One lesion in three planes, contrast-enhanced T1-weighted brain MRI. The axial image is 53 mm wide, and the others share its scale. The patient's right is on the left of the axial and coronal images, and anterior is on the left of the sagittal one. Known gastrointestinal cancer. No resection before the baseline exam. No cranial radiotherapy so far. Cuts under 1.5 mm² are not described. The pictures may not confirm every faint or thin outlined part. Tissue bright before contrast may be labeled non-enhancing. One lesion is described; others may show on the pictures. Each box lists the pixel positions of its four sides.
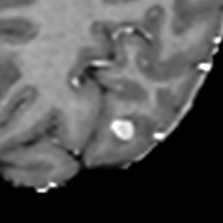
Axial: 7 × 6 mm, box left=110, top=119, right=137, bottom=140.
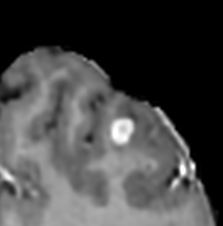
Coronal: 7 × 7 mm, box left=110, top=119, right=136, bottom=146.
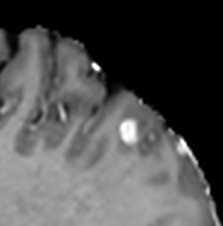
Sagittal: 7 × 6 mm, box left=119, top=119, right=140, bottom=146.
There is an enhancing nodule in the left parieto-occipital region. Overall size: 7 × 6 mm axially, 6 mm craniocaudally; volume 0.12 mL.